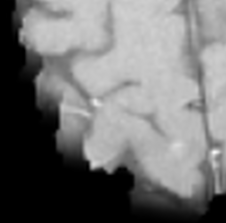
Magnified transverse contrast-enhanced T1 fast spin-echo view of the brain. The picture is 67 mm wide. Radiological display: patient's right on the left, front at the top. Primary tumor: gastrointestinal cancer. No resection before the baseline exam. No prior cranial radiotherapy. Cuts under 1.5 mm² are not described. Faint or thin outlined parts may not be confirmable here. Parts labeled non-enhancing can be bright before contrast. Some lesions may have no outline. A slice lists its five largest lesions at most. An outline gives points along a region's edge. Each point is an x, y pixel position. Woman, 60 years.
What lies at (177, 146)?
An enhancing lesion in the right cerebral hemisphere measures 6 × 4 mm.
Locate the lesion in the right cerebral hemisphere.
Outline (172, 138) (181, 138) (185, 144) (181, 159) (171, 152).